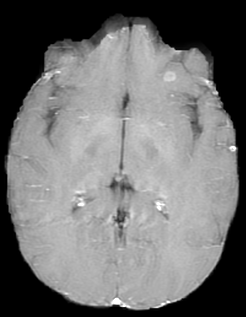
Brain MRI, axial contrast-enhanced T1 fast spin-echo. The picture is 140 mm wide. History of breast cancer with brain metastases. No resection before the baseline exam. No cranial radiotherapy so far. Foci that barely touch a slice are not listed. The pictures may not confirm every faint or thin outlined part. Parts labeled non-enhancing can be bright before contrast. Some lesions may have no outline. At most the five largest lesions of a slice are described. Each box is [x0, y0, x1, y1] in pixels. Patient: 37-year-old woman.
In the left frontal lobe there is a poorly enhancing lesion, 10 × 8 mm. In the picture: box [162, 70, 177, 82].